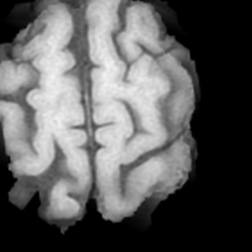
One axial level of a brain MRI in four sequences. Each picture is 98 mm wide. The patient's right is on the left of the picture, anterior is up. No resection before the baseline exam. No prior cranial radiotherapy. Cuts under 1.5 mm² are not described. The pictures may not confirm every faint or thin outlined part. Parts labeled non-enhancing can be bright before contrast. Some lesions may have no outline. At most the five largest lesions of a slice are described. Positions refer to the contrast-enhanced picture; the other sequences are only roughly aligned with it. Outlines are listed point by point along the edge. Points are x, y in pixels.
Unenhanced T1-weighted image.
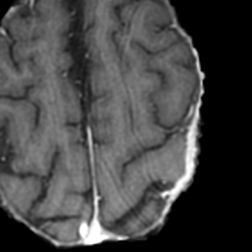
T1-weighted post-gadolinium image.
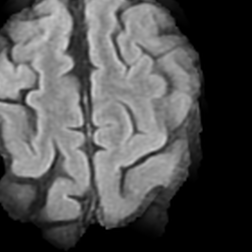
T2 FLAIR image.
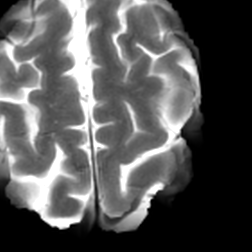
T2-weighted image.
A plaque-like enhancing deposit, 38 mm long and up to 4 mm thick, lies over the left frontoparietal region. Location in the picture: outline 196,110 199,111 199,121 196,137 197,152 194,161 196,172 186,190 171,204 170,191 186,173 188,128 195,117.